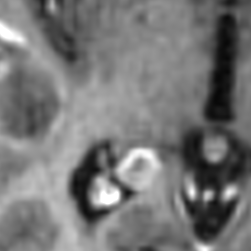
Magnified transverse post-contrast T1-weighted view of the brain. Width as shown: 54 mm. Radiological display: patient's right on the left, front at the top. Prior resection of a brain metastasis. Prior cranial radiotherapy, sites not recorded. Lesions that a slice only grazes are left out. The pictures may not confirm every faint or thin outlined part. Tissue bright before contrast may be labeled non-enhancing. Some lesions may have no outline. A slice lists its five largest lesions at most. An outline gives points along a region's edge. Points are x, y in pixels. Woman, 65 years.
A resection cavity of 25 × 17 mm lies in the right temporoparietal region. Position: outline 0,39 40,48 67,88 61,134 33,152 0,152. Enhancing tissue at the cavity margin, 9 × 4 mm in the part shown, lies in the right frontotemporal region. Location in the picture: outline 0,19 23,31 31,47 21,48 16,42 1,40. There is a metastasis in the right cerebral hemisphere, measuring 10 × 10 mm. Its center does not enhance. Location in the picture: outline 132,148 152,148 162,161 162,176 150,191 134,191 119,179 122,155.